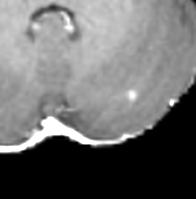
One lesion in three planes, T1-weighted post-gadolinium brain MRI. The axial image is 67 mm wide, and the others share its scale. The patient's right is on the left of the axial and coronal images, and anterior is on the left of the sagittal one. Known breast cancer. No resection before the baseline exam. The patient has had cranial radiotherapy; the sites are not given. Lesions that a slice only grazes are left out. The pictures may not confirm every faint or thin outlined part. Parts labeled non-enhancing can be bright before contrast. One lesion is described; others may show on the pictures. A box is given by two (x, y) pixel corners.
Axial: 5 × 5 mm, box (125, 88)-(138, 103).
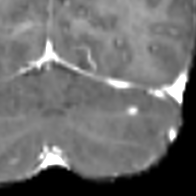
Coronal: 5 × 5 mm, box (125, 105)-(138, 117).
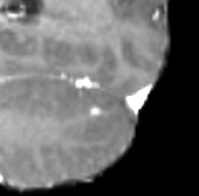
Sagittal: 5 × 4 mm, box (88, 105)-(103, 117).
There is an enhancing lesion in the left cerebellar hemisphere. It measures 5 × 5 mm in the axial plane and 4 mm in total height, with a volume of 0.05 mL.